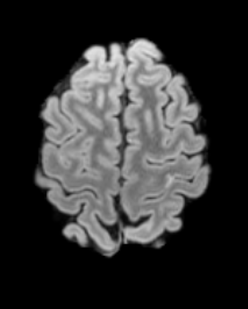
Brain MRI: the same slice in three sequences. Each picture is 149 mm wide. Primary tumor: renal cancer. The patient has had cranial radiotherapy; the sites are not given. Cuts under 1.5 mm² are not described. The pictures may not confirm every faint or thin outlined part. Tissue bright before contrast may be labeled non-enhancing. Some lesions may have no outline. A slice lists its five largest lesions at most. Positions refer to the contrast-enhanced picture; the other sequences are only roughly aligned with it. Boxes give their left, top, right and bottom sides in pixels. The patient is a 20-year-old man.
FLAIR image.
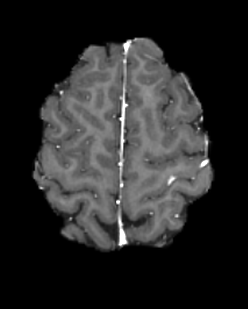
T1-weighted post-gadolinium image.
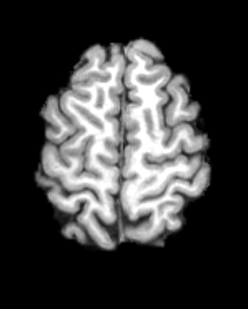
Pre-contrast T1-weighted image.
A metastasis in the left frontoparietal region measures 9 × 5 mm. Edema of 6 × 3 mm is outlined next to it on this slice. In the picture: box left=166, top=174, right=178, bottom=186.